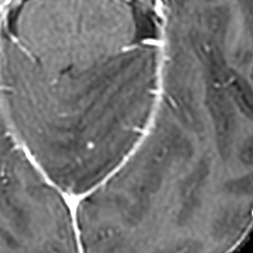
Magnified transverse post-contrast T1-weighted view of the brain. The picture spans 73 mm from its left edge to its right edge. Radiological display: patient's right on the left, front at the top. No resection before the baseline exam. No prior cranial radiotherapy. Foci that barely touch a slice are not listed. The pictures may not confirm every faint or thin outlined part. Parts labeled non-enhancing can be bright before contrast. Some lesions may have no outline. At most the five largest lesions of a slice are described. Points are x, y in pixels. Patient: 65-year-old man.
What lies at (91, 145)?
In the cerebellum near the midline there is an enhancing nodule, 3 mm.
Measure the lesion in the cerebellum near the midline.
About 3 mm.
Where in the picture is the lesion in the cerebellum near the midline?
(91, 145).